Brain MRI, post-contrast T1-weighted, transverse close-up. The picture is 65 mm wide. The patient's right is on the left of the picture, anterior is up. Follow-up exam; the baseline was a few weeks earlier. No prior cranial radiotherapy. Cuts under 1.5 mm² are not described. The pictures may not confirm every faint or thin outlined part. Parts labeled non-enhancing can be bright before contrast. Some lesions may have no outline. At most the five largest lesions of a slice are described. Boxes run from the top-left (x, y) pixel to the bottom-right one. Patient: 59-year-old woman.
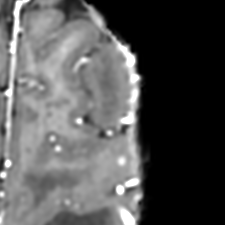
An enhancing lesion, 4 mm, lies in the left frontal lobe. In the picture: box (116, 155) to (126, 167).